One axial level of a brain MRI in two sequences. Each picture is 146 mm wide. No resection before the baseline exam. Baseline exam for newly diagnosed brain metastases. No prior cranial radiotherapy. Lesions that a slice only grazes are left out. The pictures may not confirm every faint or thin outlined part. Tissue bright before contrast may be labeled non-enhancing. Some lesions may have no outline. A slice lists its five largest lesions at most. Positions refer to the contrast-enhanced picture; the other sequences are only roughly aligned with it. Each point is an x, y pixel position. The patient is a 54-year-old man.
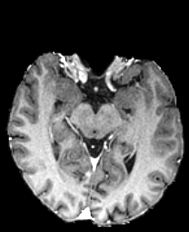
Post-contrast T1-weighted image.
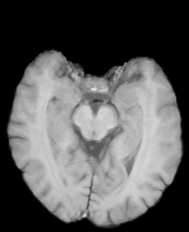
Pre-contrast T1-weighted image.
- There is an enhancing lesion in the paramedian parieto-occipital region, measuring 6 × 6 mm. Position: (88, 173).